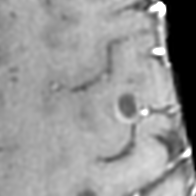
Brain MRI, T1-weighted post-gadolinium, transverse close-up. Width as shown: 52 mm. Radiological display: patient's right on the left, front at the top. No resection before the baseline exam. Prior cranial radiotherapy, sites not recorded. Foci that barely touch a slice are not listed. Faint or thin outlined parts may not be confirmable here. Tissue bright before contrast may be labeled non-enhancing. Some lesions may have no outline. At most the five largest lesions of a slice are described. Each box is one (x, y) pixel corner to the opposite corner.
A metastatic lesion, 10 × 8 mm, lies in the left frontal lobe. In the picture: box (112, 91) to (141, 123).